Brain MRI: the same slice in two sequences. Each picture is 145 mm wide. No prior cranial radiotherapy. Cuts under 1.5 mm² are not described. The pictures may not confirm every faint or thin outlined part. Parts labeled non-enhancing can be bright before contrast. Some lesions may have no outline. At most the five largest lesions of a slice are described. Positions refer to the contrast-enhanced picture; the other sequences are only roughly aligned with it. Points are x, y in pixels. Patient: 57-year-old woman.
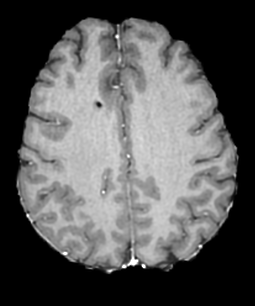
Post-contrast T1-weighted image.
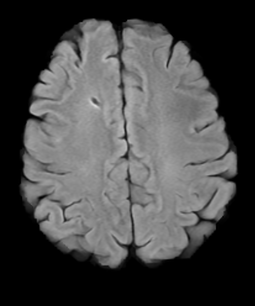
T2 FLAIR image.
Three lesions are outlined on this slice. A plaque-like enhancing deposit, 21 mm from end to end in two parts, lies over the right parietal region. It is faint on this slice. Location in the picture: parts at (37, 229) and (61, 252). A thin, surface-based enhancing metastasis, 31 mm from end to end in two parts, lies over the left parieto-occipital region. It is faint on this slice. Location in the picture: parts at (197, 251) and (223, 221). A metastatic lesion at the surface of the left parietal region measures 3 mm. There is no edema around it at this level. In the picture: (230, 206).